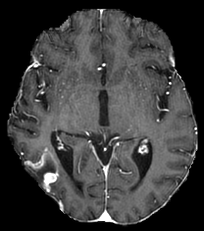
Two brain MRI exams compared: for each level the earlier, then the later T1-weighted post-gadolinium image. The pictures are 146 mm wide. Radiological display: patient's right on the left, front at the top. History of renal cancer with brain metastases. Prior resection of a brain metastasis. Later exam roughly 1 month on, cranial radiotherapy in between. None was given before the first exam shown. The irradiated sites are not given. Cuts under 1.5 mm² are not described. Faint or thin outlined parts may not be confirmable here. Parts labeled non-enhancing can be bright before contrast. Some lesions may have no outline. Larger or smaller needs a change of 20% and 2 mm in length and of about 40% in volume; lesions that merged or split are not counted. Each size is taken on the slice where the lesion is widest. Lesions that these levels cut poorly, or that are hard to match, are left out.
Level 1, earlier: enhancement along the surgical cavity in the right cerebral hemisphere, 34 mm.
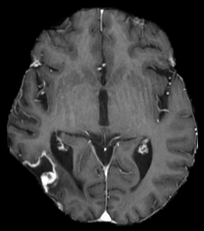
Level 1, later: the enhancing tissue at the cavity margin in the right cerebral hemisphere measures 30 mm against 34 mm before (volume 2.3 to 3.5 mL).
Outlined metastases on the whole exam apart from tissue at the site of surgery: none earlier, none now. Their volume is 0 mL, previously 0 mL.